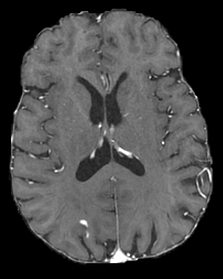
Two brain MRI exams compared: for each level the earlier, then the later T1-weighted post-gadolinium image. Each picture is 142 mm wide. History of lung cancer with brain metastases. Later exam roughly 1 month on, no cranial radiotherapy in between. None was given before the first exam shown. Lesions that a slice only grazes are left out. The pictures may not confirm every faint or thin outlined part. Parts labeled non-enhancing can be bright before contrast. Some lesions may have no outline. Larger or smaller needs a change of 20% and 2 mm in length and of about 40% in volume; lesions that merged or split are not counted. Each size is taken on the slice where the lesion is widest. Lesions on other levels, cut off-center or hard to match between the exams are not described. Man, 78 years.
Level 1, earlier: lesion in the right parieto-occipital region, 13 mm.
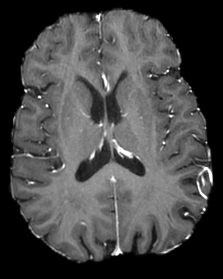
Level 1, later: the lesion in the right parieto-occipital region decreased from 13 to 7 mm (volume 0.13 to 0.03 mL).
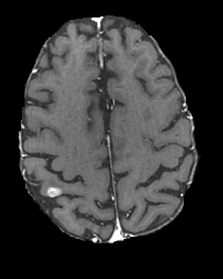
Level 2, earlier: lesion in the right parietal lobe, 11 mm.
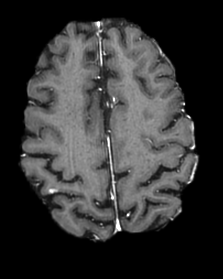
Level 2, later: the lesion in the right parietal lobe decreased from 11 to 7 mm.
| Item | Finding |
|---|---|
| Outlined metastases | 2 earlier, 2 later |
| Their volume | 0.56 to 0.09 mL |
| Changes | two smaller |